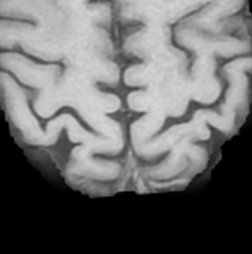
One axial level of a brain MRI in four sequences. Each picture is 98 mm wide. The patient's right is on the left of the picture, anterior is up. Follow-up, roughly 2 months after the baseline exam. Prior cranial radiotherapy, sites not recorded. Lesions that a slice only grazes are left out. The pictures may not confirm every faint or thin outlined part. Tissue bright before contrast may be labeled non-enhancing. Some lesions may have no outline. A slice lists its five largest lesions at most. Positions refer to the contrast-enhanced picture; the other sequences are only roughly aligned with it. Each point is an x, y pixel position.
Pre-contrast T1-weighted image.
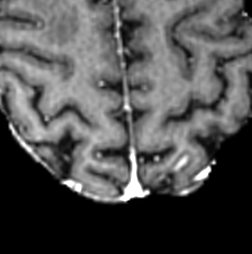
T1-weighted post-gadolinium image.
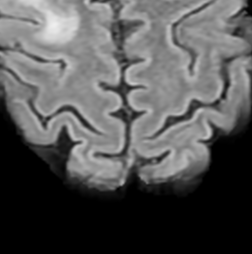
FLAIR image.
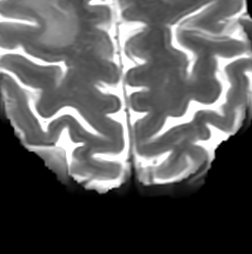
T2-weighted image.
{"lesion 1": "metastatic lesion in the left parietal lobe, 9 × 4 mm, no edema outlined; (184, 160)"}